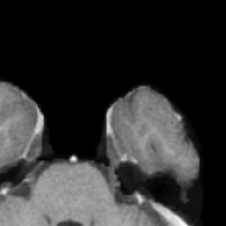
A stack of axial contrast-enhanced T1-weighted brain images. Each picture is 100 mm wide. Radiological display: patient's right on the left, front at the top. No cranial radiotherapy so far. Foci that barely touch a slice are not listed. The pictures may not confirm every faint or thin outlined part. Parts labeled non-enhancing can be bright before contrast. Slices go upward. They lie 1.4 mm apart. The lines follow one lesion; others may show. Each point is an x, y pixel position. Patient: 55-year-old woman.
Slice 1: the lesion has no outline here.
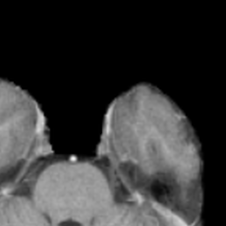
Slice 2: 7 × 5 mm, faint, (189, 148).
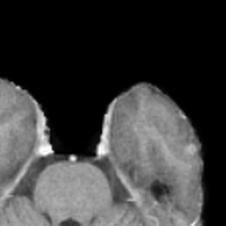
Slice 3: 7 × 5 mm, faint, (189, 148).
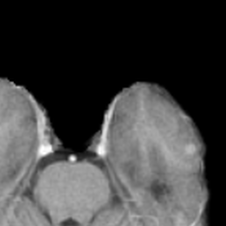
Slice 4: 6 × 5 mm, faint, (189, 148).
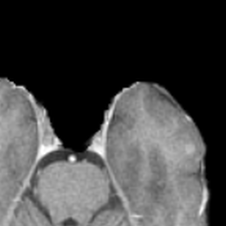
Slice 5: 6 × 5 mm, faint, (189, 148).
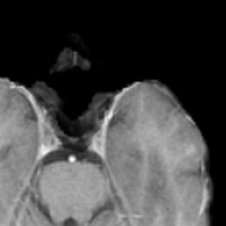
Slice 6: 6 × 5 mm, faint, (189, 148).
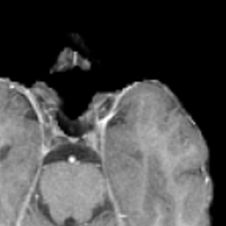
Slice 7: 5 mm, faint, (192, 148).
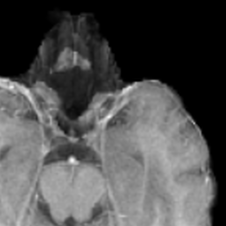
Slice 8: 5 mm, faint, (192, 148).
The images show an enhancing lesion in the left temporal lobe. Overall size: 7 × 5 mm axially, 9 mm craniocaudally; volume 0.17 mL.